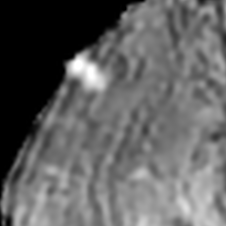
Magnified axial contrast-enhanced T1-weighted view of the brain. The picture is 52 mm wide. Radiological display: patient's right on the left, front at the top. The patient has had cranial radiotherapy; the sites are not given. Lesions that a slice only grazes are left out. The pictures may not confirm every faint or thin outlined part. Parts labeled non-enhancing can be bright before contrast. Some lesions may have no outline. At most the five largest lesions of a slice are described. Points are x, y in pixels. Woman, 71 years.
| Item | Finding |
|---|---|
| Lesion 1 | metastasis in the right frontal lobe, 11 × 8 mm; (94, 76) |
| Lesion 2 | metastasis in the right frontal lobe, 4 mm; (141, 173) |